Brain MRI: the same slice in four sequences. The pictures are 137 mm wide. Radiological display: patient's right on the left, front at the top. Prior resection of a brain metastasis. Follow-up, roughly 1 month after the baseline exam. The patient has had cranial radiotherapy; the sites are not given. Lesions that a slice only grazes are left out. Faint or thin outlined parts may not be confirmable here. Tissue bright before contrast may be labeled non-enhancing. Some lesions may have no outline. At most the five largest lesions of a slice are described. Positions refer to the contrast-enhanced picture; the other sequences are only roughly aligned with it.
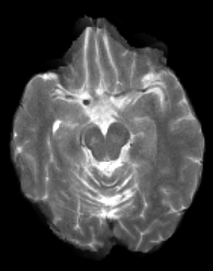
T2-weighted image.
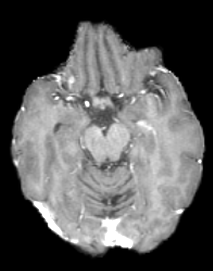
Contrast-enhanced T1-weighted image.
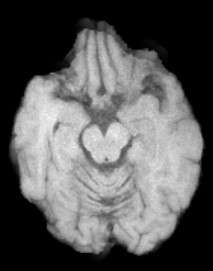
Unenhanced T1-weighted image.
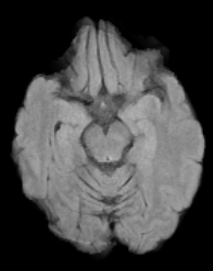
FLAIR image.
Findings: In the right frontal lobe there is an enhancing lesion, 6 × 5 mm. There is no edema around it at this level.
Impression: Enhancing lesion in the right frontal lobe.